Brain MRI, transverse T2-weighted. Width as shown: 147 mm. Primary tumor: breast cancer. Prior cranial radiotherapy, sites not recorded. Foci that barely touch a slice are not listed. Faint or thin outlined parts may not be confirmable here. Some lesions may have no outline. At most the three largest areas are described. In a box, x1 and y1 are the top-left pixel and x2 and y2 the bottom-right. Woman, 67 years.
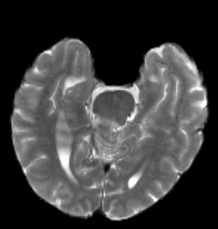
- Bright signal of 23 × 17 mm, edema or treatment change, lies around a 16 × 14 mm lesion in the right posterior fossa. Extent of the bright signal: box x1=94 y1=133 x2=128 y2=156.
- A further patch of bright signal, 16 × 7 mm, borders the same lesion. Extent of the bright signal: box x1=91 y1=115 x2=114 y2=125.